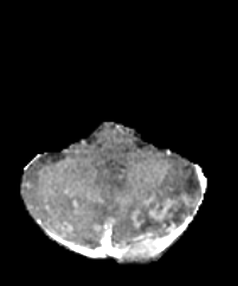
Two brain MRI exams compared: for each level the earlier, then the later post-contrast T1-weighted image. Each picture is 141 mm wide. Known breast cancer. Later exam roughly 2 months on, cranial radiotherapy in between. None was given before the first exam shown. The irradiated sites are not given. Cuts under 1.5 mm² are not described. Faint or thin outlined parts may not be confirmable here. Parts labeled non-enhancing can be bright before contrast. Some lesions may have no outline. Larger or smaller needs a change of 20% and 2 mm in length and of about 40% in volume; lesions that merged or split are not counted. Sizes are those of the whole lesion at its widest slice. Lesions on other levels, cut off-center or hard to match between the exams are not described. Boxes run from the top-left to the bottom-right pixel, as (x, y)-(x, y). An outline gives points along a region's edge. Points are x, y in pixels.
Level 1, earlier: lesion in the left cerebellar hemisphere, 33 mm, parts at outline (149, 197) (154, 197) (154, 200) (150, 204) (149, 207) (146, 207) (144, 205) (142, 205) (142, 201) (143, 200) (146, 200) (147, 198) and outline (183, 193) (192, 198) (190, 203) (191, 204) (197, 200) (197, 205) (195, 207) (188, 207) (179, 200) (177, 207) (178, 212) (174, 212) (173, 209) (170, 209) (168, 211) (173, 212) (173, 217) (166, 216) (162, 222) (154, 220) (149, 215) (149, 210) (151, 210) (154, 205) (159, 204) (157, 212) (159, 215) (162, 209) (162, 202) (166, 198) (174, 198) (175, 200) (177, 200); lesion in the right cerebellar hemisphere, 9 mm, faint, outline (75, 200) (78, 204) (78, 209) (77, 210) (78, 210) (78, 216) (75, 216) (73, 212) (73, 210) (75, 209) (73, 207) (73, 201); lesion in the right medial cerebellum, 6 mm, faint, outline (94, 224) (102, 226) (101, 232) (97, 232) (96, 230) (94, 230) (93, 228); lesion in the right cerebellar hemisphere, 4 mm, box (64, 189)-(68, 193).
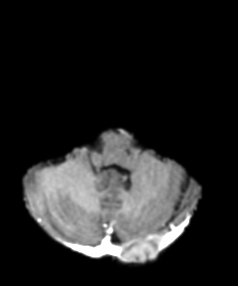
Level 1, later: the lesion in the left cerebellar hemisphere is no longer outlined (previously 33 mm); the lesion in the right cerebellar hemisphere is no longer outlined (previously 9 mm); the lesion in the right medial cerebellum has no outline now; it measured 6 mm; the lesion in the right cerebellar hemisphere has no outline now; it measured 4 mm.
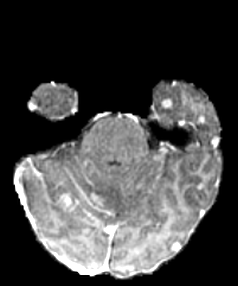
Level 2, earlier: lesion in the right posterior fossa, 42 mm, largest parts at outline (63, 193) (71, 193) (74, 200) (78, 200) (79, 204) (74, 209) (64, 210) (58, 200) and outline (64, 168) (70, 170) (70, 172) (73, 174) (75, 178) (76, 184) (79, 185) (84, 193) (87, 194) (88, 198) (92, 193) (97, 193) (103, 198) (103, 207) (101, 208) (104, 210) (109, 210) (110, 212) (114, 213) (115, 217) (107, 216) (102, 212) (98, 212) (97, 210) (92, 209) (86, 203) (85, 199) (79, 196) (78, 191) (74, 187) (73, 181) (67, 177) (67, 175) (64, 173) and outline (84, 208) (103, 222) (102, 228) (99, 228) (89, 217) (83, 213); lesion in the left temporal lobe, 8 mm, outline (214, 135) (217, 135) (221, 139) (217, 147) (214, 147) (212, 144) (212, 139); lesion in the left occipital lobe, 8 mm, outline (176, 241) (180, 242) (181, 249) (175, 253) (171, 251) (171, 244); lesion in the left medial cerebellum, 5 mm, box (127, 182)-(130, 188); lesion in the left temporal lobe, 6 mm, box (198, 117)-(205, 122).
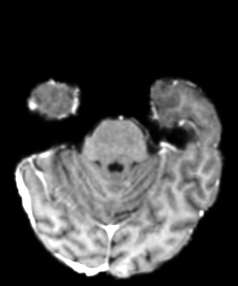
Level 2, later: the lesion in the right posterior fossa is not outlined any more (42 mm before); the lesion in the left temporal lobe is not outlined any more (8 mm before); the lesion in the left occipital lobe has no outline now; it measured 8 mm; the lesion in the left medial cerebellum has a volume of 0.03 mL, previously 0.07 mL, box (124, 179)-(132, 186); the lesion in the left temporal lobe has no outline now; it measured 6 mm.
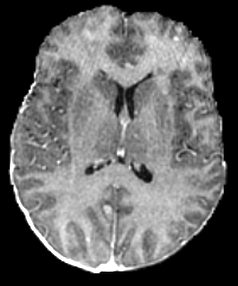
Level 3, earlier: lesion over the right cerebral hemisphere, 110 mm, (12, 164); lesion in the paramedian parietal region, 9 mm, outline (106, 205) (110, 205) (111, 207) (111, 216) (107, 216) (103, 208); lesion in the left frontal lobe, 3 mm, box (174, 38)-(178, 40); lesion in the right parieto-occipital region, 3 mm, box (87, 239)-(90, 241); lesion in the left subinsular region, 3 mm, box (162, 90)-(166, 94).
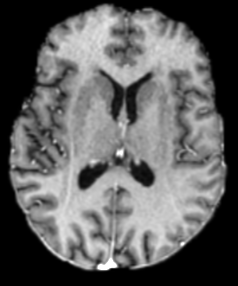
Level 3, later: the lesion over the right cerebral hemisphere is no longer outlined (previously 110 mm); the lesion in the paramedian parietal region is no longer outlined (previously 9 mm); the lesion in the left frontal lobe is not outlined any more (3 mm before); the lesion in the right parieto-occipital region is no longer outlined (previously 3 mm); the lesion in the left subinsular region is not outlined any more (3 mm before).
- Among the lesions described: 13 no longer outlined.